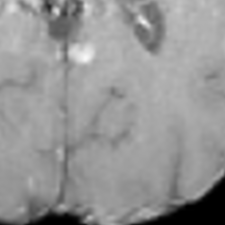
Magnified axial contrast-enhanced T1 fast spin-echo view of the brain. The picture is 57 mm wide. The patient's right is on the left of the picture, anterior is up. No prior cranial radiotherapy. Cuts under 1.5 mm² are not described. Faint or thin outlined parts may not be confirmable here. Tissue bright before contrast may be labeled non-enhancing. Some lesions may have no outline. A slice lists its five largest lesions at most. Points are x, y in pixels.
- A lesion, 3 mm, lies in the right occipital lobe. It barely stands out from the surrounding brain here. Location in the picture: (33, 182).
- An enhancing metastasis near the midline measures 6 × 5 mm. Location in the picture: (83, 54).